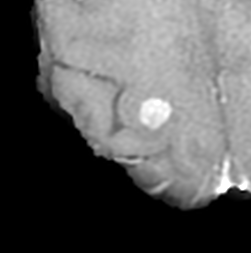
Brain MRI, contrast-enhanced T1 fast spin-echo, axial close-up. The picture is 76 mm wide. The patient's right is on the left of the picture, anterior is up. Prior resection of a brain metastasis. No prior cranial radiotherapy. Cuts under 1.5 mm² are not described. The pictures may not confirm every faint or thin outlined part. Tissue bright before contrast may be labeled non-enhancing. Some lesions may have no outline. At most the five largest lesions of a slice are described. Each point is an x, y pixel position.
- A metastasis in the right frontoparietal region measures 10 × 10 mm. Location in the picture: (156, 107).